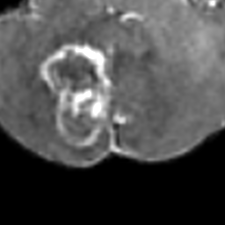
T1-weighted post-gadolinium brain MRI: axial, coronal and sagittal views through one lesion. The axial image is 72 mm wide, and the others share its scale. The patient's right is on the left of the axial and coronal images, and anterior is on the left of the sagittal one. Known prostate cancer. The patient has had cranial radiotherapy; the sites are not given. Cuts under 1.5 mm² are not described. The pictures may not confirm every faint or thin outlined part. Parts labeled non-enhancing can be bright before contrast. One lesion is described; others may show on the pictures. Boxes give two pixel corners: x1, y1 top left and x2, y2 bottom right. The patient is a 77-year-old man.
Axial: 35 × 24 mm, box x1=38 y1=43 x2=113 y2=148.
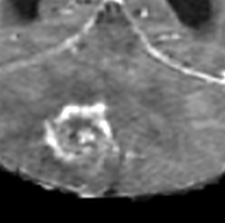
Coronal: 26 × 24 mm, box x1=45 y1=100 x2=119 y2=176.
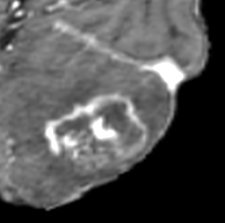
Sagittal: 34 × 26 mm, box x1=43 y1=91 x2=148 y2=172.
There is a ring-enhancing metastasis in the right cerebellar hemisphere. Overall size: 35 × 24 mm axially, 27 mm craniocaudally; volume 9.2 mL. The non-enhancing core makes up 30% of its volume.